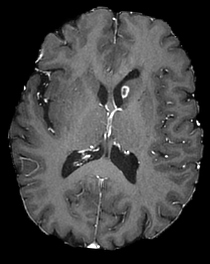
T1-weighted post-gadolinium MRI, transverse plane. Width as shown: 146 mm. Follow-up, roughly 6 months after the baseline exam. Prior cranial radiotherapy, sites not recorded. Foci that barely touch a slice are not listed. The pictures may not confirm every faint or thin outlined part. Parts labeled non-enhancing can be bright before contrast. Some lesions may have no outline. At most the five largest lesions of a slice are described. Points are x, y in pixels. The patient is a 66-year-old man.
An enhancing lesion, 10 × 7 mm, lies in the left deep gray matter. A non-enhancing core lies within it. Location in the picture: (124, 90).